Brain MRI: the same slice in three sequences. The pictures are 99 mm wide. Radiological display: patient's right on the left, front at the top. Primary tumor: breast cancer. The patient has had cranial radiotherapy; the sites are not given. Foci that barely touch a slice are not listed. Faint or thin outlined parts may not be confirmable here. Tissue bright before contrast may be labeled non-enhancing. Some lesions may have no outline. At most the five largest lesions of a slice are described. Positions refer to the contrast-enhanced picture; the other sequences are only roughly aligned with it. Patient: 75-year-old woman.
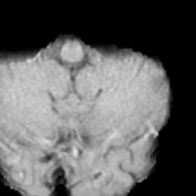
Pre-contrast T1-weighted image.
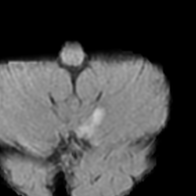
T2 FLAIR image.
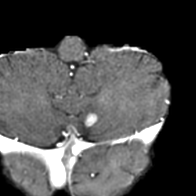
Contrast-enhanced T1-weighted image.
{"lesion 1": "enhancing lesion in the left medial cerebellum, 9 × 7 mm, edema 18 × 9 mm"}